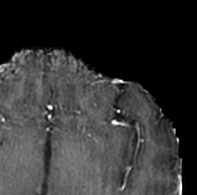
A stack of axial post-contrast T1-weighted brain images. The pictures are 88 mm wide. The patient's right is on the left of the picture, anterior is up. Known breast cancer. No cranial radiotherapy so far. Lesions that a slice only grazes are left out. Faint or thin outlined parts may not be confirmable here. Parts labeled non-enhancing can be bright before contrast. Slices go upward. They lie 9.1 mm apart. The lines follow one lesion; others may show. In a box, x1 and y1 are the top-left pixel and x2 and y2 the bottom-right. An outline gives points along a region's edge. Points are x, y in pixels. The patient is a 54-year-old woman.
Slice 1: the lesion has no outline here.
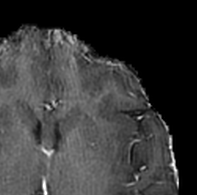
Slice 2: 2 mm, faint, box x1=71 y1=36 x2=76 y2=39.
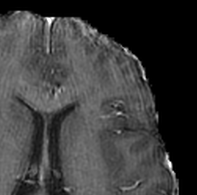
Slice 3: 44 mm from end to end in two parts, parts at outline 71,17 78,17 84,20 95,28 98,32 112,40 104,41 102,39 94,39 91,35 85,36 81,33 81,29 78,23 72,22 70,18 and outline 127,49 129,51 132,52 141,61 141,64 144,67 144,72 147,79 145,80 141,75 141,72 139,69 139,65 140,64 139,63 131,57 127,56 125,54 125,50.
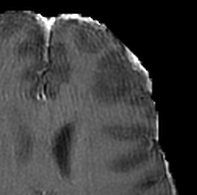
Slice 4: 53 mm from end to end in two parts, parts at outline 63,14 78,14 80,17 89,17 105,25 106,29 98,30 91,28 76,20 64,20 and outline 125,48 134,53 140,63 149,72 149,78 152,81 152,95 146,89 146,77 128,60.
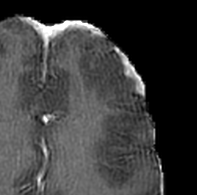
Slice 5: 49 mm from end to end in two parts, parts at outline 66,20 79,20 83,23 92,25 101,30 106,39 100,39 88,30 81,28 67,27 64,30 63,23 and outline 115,47 128,57 129,63 141,77 144,83 143,99 136,94 136,87 133,80 125,76 124,63 116,53.
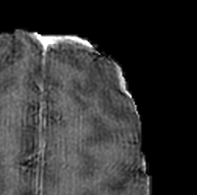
Slice 6: 48 mm from end to end in three parts, parts at outline 64,36 78,36 82,40 88,41 99,55 94,55 79,44 70,44 66,42 and outline 118,66 121,68 122,74 126,81 126,90 129,92 132,96 132,99 129,99 127,97 125,92 123,91 121,88 121,86 119,83 119,72 117,69 and (134, 105).
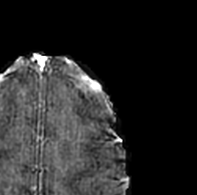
Slice 7: 24 mm from end to end in two parts, parts at outline 66,58 78,64 78,67 66,64 and outline 79,72 86,72 91,79 100,83 106,95 87,96 83,88 78,88 76,86.
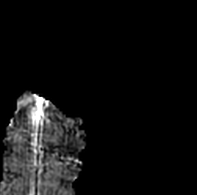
Slice 8: the lesion has no outline here.
The images show a plaque-like enhancing deposit over the left frontal region. It extends over 53 mm in the axial plane and 54 mm in height; volume 4.4 mL.